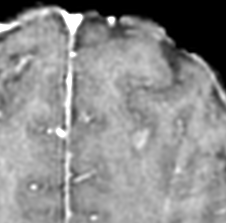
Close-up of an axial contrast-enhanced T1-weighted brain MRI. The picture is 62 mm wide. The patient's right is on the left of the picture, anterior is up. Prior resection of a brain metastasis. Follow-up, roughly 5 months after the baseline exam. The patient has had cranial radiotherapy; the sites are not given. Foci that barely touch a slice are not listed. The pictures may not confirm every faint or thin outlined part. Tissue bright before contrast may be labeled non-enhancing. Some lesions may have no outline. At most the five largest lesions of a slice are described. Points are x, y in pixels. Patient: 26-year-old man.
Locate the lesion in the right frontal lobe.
(23, 59).
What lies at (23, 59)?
There is enhancing tissue at the cavity margin in the right frontal lobe, measuring 6 × 2 mm in the part shown.